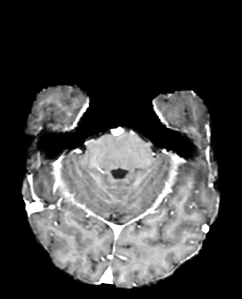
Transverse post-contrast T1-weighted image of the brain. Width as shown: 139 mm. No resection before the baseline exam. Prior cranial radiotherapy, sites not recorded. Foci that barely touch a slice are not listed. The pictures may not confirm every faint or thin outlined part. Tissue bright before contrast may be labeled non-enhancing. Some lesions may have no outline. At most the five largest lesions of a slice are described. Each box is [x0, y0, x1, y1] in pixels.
In the right temporal lobe there is a metastasis, 3 mm. Position: box [67, 112, 72, 117].